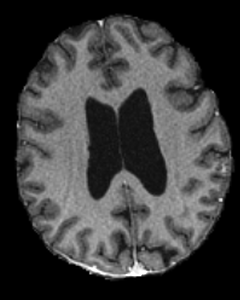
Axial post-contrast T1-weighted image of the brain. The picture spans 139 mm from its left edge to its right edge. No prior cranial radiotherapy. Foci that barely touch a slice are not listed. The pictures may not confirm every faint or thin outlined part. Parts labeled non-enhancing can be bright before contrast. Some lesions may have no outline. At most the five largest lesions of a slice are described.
- Two metastases lie at this level.
- There is a plaque-like enhancing deposit over the right parieto-occipital region, measuring 39 mm long and up to 5 mm thick.
- In the left parietal lobe there is an enhancing lesion, 5 × 4 mm.